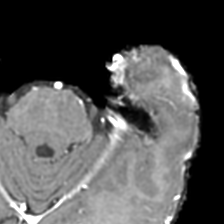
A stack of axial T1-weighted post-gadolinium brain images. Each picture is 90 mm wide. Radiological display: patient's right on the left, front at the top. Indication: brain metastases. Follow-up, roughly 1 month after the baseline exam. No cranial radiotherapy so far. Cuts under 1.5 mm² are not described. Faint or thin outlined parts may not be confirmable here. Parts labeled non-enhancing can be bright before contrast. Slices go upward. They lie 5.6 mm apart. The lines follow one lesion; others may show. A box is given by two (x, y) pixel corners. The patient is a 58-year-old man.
Slice 1: the lesion has no outline here.
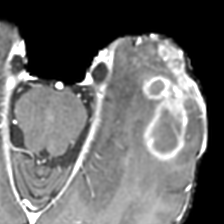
Slice 2: 43 mm long and up to 16 mm thick, with a part labeled non-enhancing, box (142, 55)-(190, 161).
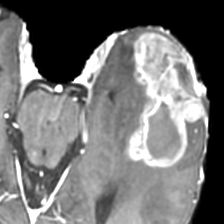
Slice 3: 54 mm long and up to 21 mm thick, with a part labeled non-enhancing, box (128, 36)-(203, 167).
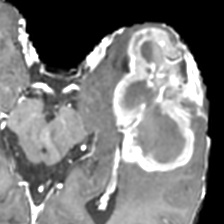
Slice 4: 59 × 32 mm, with a part labeled non-enhancing, box (114, 27)-(195, 172).
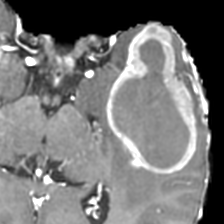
Slice 5: 62 × 35 mm, with a part labeled non-enhancing, box (107, 24)-(196, 175).
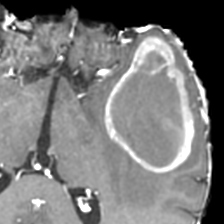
Slice 6: 57 × 36 mm, with a part labeled non-enhancing, box (105, 34)-(194, 175).
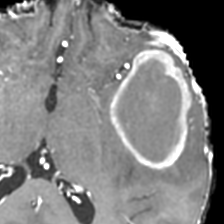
Slice 7: 50 × 34 mm, with a part labeled non-enhancing, box (109, 48)-(191, 170).
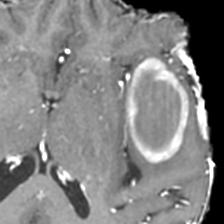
Slice 8: 43 × 27 mm, with a part labeled non-enhancing, box (123, 57)-(189, 163).
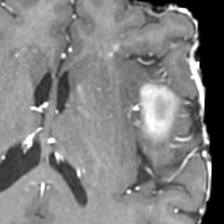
Slice 9: 24 × 18 mm, with a part labeled non-enhancing, box (140, 83)-(179, 142).
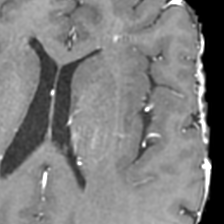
Slice 10: the lesion has no outline here.
- There is outlined tumor tissue touching the cavity in the left cerebral hemisphere.
- It extends over 62 mm in the axial plane and 46 mm in height; volume 45 mL.
- The part labeled non-enhancing makes up 59% of its volume.